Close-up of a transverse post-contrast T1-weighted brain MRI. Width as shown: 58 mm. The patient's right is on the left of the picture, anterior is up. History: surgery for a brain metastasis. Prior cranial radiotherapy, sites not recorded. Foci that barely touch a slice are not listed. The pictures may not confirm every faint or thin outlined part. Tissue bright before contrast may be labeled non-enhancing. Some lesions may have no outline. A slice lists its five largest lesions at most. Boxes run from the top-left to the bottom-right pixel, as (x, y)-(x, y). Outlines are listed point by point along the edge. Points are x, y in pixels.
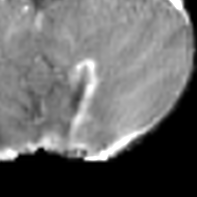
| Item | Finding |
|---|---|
| Cavity | in the left cerebellar hemisphere, 18 × 6 mm; box (68, 68)-(92, 125) |
| Lesion 1 | enhancement along the surgical cavity in the left cerebellar hemisphere, 23 mm long and up to 3 mm thick; outline (86, 58) (96, 61) (96, 74) (101, 78) (101, 83) (97, 86) (94, 97) (87, 100) (87, 113) (92, 117) (91, 122) (81, 125) (72, 132) (69, 125) (77, 120) (79, 111) (84, 106) (87, 78) (91, 75) (91, 70) (87, 68) (76, 82) (71, 82) (70, 76) (75, 72) (77, 62) |